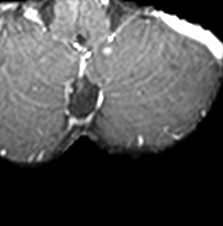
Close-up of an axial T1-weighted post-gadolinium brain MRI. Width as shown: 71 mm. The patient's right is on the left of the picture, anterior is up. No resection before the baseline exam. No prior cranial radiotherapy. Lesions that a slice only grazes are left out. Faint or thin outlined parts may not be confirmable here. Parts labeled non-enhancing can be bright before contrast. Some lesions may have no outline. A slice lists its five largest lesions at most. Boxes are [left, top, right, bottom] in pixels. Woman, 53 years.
There is an enhancing nodule in the left medial cerebellum, measuring 4 mm. Location in the picture: box [102, 45, 113, 54].